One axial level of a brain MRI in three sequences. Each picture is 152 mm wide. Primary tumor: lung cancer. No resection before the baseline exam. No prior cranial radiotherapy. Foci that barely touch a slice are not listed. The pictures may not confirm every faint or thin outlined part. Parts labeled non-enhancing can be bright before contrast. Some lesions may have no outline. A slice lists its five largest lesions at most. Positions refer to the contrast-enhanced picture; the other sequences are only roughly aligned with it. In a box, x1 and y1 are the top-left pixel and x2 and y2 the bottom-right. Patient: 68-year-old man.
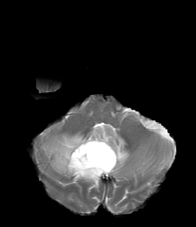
T2-weighted image.
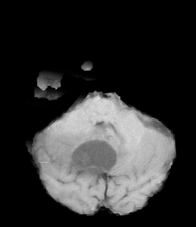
Pre-contrast T1-weighted image.
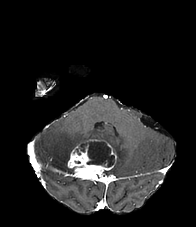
Contrast-enhanced T1-weighted image.
- A ring-enhancing lesion, 40 × 33 mm, lies in the medial cerebellum, mostly on the right. It is partly non-enhancing. Surrounding edema measures 63 × 36 mm on this slice. In the picture: box x1=67 y1=139 x2=118 y2=181.